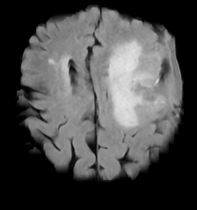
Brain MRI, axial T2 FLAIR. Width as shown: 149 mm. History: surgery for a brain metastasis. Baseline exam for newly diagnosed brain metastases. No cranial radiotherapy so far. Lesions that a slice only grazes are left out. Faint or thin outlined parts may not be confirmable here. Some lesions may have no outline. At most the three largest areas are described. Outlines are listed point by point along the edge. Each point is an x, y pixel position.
Findings: The surgical cavity in the left fronto-insular region is bordered by 68 × 48 mm of bright signal, edema or treatment change. Extent of the bright signal: outline (133, 40) (142, 44) (148, 53) (161, 54) (157, 83) (138, 85) (135, 91) (139, 95) (162, 95) (166, 97) (168, 106) (158, 117) (148, 118) (137, 127) (127, 129) (121, 127) (112, 114) (107, 69) (114, 47).
Impression: Perilesional edema or treatment change.